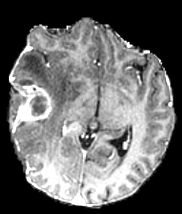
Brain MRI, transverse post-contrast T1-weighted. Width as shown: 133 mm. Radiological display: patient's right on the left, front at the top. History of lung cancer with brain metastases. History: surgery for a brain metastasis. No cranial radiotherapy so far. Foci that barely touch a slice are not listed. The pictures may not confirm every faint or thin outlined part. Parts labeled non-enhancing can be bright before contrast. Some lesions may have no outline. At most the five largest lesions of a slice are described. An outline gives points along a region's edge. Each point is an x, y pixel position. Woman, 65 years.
- A resection cavity of 38 × 32 mm lies in the right cerebral hemisphere. Position: outline 33,84 48,90 52,111 45,119 32,125 24,125 22,121 14,129 13,94 17,91 16,87.
- An enhancing lesion, 12 × 7 mm, lies on the right. In the picture: outline 76,121 80,125 82,125 82,128 78,129 77,131 67,131 67,128 70,126 70,124.